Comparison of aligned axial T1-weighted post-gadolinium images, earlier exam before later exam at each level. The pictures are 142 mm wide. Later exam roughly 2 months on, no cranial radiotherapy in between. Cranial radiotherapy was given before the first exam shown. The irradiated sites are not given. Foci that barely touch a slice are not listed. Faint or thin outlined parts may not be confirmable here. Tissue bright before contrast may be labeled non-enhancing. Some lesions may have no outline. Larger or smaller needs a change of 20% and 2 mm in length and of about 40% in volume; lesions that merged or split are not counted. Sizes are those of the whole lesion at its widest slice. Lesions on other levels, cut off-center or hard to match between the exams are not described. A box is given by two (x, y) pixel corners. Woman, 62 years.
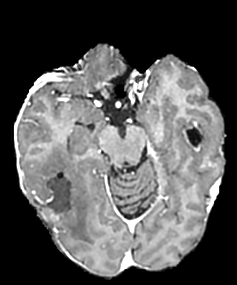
Level 1, earlier: enhancing tissue at the cavity margin in the right temporal lobe, 4 mm, faint, box (49, 189)-(55, 193).
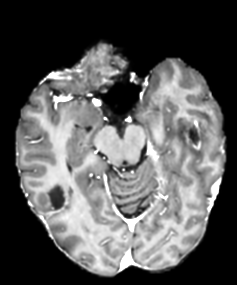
Level 1, later: the enhancement along the surgical cavity in the right temporal lobe is not outlined any more (4 mm before).
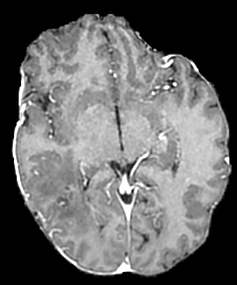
Level 2, earlier: enhancing tissue at the cavity margin in the right cerebral hemisphere, 8 mm, faint, box (67, 185)-(74, 196).
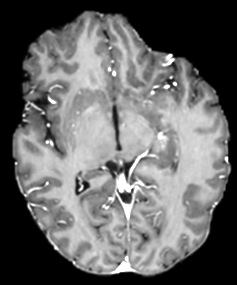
Level 2, later: the enhancement along the surgical cavity in the right cerebral hemisphere has no outline now; it measured 8 mm.
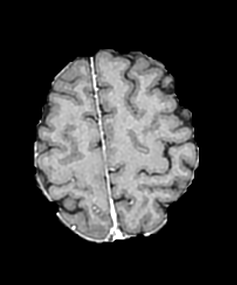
Level 3, earlier: no lesion outlined.
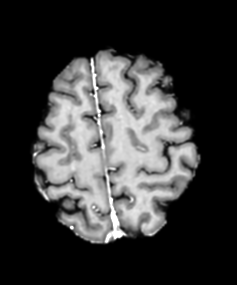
Level 3, later: the lesion in the left parietal lobe is new, measuring 6 mm, box (141, 222)-(147, 230).
Findings: Among the lesions described: one new and two no longer outlined.